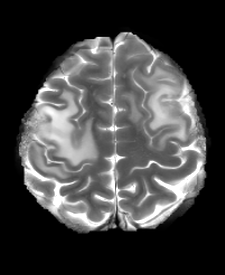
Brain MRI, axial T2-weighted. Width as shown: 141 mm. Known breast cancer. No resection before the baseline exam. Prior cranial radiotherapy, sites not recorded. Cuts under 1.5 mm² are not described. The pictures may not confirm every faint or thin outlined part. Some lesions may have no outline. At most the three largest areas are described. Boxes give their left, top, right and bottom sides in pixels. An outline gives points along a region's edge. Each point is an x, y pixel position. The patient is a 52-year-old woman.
A lesion of 24 × 19 mm in the left frontal lobe has surrounding bright signal, in keeping with edema, over 54 × 41 mm. Extent of the bright signal: box left=131, top=66, right=195, bottom=150. A lesion of 28 × 22 mm in the right frontoparietal region has surrounding bright signal, in keeping with edema, over 54 × 35 mm. Extent of the bright signal: outline (64, 91) (72, 92) (77, 97) (79, 113) (74, 117) (73, 121) (78, 127) (78, 133) (88, 119) (93, 120) (92, 130) (98, 158) (88, 173) (83, 176) (76, 175) (80, 170) (78, 167) (73, 167) (67, 160) (56, 157) (57, 147) (52, 142) (64, 137) (63, 127) (50, 119) (36, 117) (38, 105) (47, 104) (59, 110) (64, 108) (66, 105) (61, 99). A further patch of bright signal, 30 × 14 mm, borders the same lesion. Extent of the bright signal: outline (39, 145) (48, 149) (47, 158) (52, 164) (65, 166) (74, 175) (68, 178) (62, 178) (54, 175) (51, 172) (43, 172) (39, 170) (36, 164) (36, 155) (34, 151) (34, 148).